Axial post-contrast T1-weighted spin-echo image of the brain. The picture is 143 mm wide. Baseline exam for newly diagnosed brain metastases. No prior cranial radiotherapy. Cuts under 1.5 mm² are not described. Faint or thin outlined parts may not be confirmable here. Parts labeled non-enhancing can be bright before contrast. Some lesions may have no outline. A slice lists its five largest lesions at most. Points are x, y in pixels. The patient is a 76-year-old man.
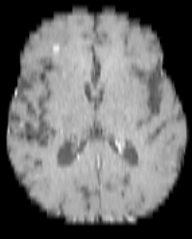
An enhancing lesion in the right frontal lobe measures 7 × 7 mm. Position: (55, 47).